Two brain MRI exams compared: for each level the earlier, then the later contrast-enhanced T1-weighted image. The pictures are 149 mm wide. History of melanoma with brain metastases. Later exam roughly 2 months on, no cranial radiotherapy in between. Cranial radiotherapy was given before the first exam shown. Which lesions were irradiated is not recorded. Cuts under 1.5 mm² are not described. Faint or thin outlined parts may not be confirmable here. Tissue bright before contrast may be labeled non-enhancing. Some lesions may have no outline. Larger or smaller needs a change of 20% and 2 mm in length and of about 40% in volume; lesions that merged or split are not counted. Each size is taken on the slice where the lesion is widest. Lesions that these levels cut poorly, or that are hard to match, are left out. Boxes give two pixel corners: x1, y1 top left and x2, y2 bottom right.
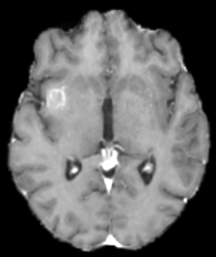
Level 1, earlier: no outline yet at the place of the later lesion.
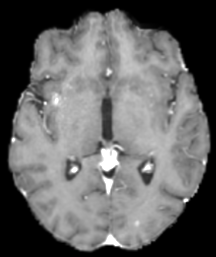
Level 1, later: the lesion in the left parieto-occipital region has newly appeared (5 mm), box x1=134 y1=220 x2=141 y2=227.
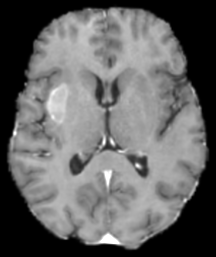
Level 2, earlier: lesion in the right cerebral hemisphere, 29 mm, box x1=47 y1=83 x2=70 y2=124.
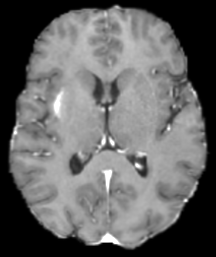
Level 2, later: the lesion in the right cerebral hemisphere has shrunk from 29 to 22 mm (volume 5.0 to 1.2 mL), box x1=54 y1=87 x2=64 y2=119.
{"outlined metastases": "1 earlier, 2 later", "their volume": "5.0 to 1.2 mL", "changes": "one smaller, one new"}